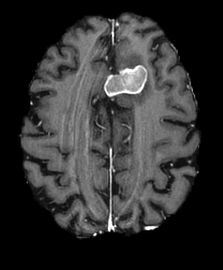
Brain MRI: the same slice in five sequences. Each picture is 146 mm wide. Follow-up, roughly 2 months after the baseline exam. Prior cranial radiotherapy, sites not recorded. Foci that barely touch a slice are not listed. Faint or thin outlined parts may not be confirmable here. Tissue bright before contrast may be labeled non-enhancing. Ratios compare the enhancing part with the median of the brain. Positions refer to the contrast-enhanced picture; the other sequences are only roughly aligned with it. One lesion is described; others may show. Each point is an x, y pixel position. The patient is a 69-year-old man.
Post-contrast T1-weighted image.
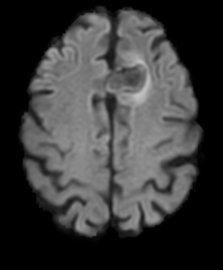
Diffusion-weighted image.
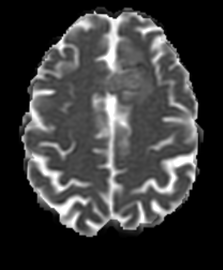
ADC map.
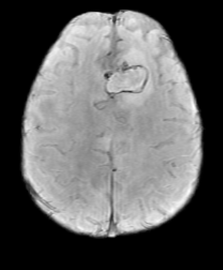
Susceptibility-weighted image.
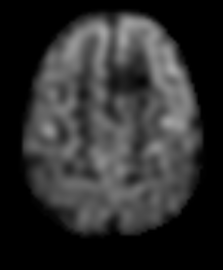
Arterial spin labeling perfusion image.
- There is a metastasis in the left frontal lobe, measuring 32 × 22 mm. It has a part labeled non-enhancing. Position: (127, 80).
- There is no marked susceptibility signal loss in it.